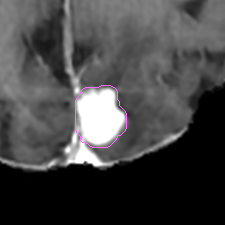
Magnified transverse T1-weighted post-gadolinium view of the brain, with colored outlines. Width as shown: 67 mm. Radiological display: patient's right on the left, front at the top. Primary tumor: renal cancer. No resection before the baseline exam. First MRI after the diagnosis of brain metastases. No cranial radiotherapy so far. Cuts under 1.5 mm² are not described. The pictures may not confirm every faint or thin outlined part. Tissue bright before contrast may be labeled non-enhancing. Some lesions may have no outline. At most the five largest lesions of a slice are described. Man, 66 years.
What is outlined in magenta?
In the left parietal lobe there is a metastatic lesion, 19 × 17 mm.